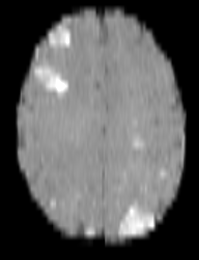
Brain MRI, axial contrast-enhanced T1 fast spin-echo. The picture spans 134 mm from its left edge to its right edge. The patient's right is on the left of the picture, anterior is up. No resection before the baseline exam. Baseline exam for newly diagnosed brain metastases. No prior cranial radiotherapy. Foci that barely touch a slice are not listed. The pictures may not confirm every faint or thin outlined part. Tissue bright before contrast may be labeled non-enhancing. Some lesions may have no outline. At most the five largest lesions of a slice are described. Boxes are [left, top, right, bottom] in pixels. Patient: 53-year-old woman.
- Five lesions are outlined on this slice.
- In the right frontal lobe there is an enhancing metastasis, 24 × 14 mm. Position: box [38, 70, 67, 97].
- There is an enhancing lesion in the right frontal lobe, measuring 20 × 17 mm. Position: box [48, 26, 73, 55].
- An enhancing nodule, 6 × 5 mm, lies in the right parieto-occipital region. Position: box [87, 228, 94, 235].
- In the left parieto-occipital region there is an enhancing lesion, 28 × 21 mm. Location in the picture: box [119, 204, 156, 239].
- There is a poorly enhancing lesion in the left frontoparietal region, measuring 11 × 7 mm. Location in the picture: box [130, 139, 143, 150].